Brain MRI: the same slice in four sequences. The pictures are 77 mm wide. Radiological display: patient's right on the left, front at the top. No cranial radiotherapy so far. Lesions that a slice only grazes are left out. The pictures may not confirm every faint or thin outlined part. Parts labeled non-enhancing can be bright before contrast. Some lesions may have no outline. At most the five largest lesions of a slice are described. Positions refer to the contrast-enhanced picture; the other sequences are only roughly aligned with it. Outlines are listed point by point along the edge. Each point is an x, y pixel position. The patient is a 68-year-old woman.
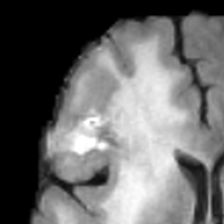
FLAIR image.
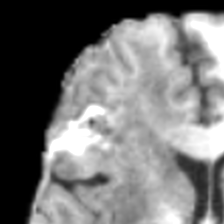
Unenhanced T1-weighted image.
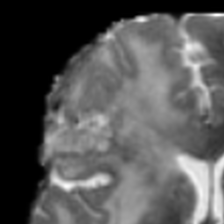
T2-weighted image.
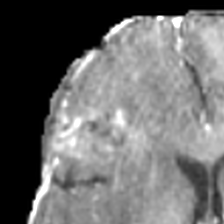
T1-weighted post-gadolinium image.
Findings: A resection cavity of 23 × 18 mm lies in the right frontal lobe. T2/FLAIR-bright signal of 74 × 52 mm, edema or treatment change, borders it. Position: outline 87,103 106,107 113,125 127,132 127,141 117,142 107,150 82,152 79,156 66,150 60,139 70,127 73,115. In the right cerebral hemisphere there is enhancing tissue at the cavity margin, 32 × 13 mm in two parts. The bright signal around the cavity reaches it. In the picture: parts at outline 61,115 66,115 71,119 71,127 66,132 66,135 60,134 65,129 58,126 and outline 116,109 122,109 127,114 131,127 145,131 150,142 144,150 133,150 127,141 127,133 113,127.
Impression: Enhancing tissue at the cavity margin in the right cerebral hemisphere.